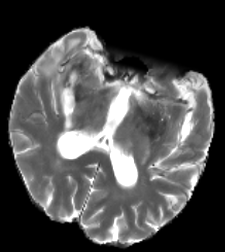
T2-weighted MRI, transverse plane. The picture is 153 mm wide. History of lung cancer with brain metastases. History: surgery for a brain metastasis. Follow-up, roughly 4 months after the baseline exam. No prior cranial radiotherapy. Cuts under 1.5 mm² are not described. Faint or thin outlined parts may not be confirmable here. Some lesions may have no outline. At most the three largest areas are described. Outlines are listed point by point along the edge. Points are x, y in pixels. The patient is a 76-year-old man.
Findings: Bright signal of 56 × 29 mm borders the surgical cavity in the right cerebral hemisphere. Extent of the bright signal: outline 77,34 82,36 82,44 66,58 60,68 60,72 62,73 67,68 67,65 72,63 72,69 66,80 66,85 68,88 72,86 75,89 76,105 79,107 79,111 77,115 73,116 74,108 67,107 66,114 62,114 56,98 56,85 50,80 45,79 42,75 41,60 53,47 64,48 66,46 66,39 70,35. A further patch of bright signal, 7 × 4 mm, borders the same cavity. Extent of the bright signal: outline 73,70 76,70 77,72 77,79 75,80 75,77 72,76.
Impression: Perilesional edema.